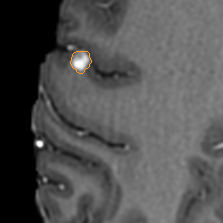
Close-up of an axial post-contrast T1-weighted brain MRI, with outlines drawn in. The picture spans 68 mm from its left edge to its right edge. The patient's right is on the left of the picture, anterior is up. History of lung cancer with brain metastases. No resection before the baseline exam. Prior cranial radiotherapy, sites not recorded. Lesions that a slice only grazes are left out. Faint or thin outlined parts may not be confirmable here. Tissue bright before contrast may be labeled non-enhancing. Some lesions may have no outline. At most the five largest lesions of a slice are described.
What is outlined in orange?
An enhancing metastasis, 7 × 6 mm, lies in the right frontal lobe.